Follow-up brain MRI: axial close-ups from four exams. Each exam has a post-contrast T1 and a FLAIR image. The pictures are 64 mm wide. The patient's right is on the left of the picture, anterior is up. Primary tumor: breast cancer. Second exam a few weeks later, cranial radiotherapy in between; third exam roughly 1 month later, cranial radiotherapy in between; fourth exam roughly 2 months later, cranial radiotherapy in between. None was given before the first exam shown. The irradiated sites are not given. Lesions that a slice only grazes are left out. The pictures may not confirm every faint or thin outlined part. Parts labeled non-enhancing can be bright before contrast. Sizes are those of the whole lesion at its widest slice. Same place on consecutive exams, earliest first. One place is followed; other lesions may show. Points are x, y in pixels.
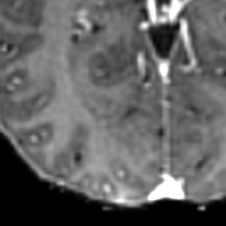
First exam: 6 × 5 mm, 0.03 mL, (122, 192).
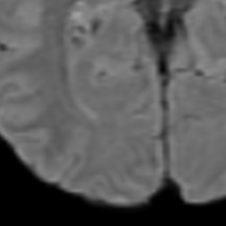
First exam, FLAIR: no edema outlined at this level.
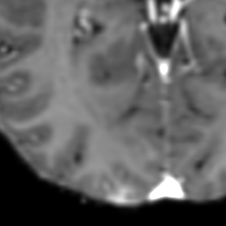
Second exam: 7 × 4 mm, 0.04 mL, (122, 194).
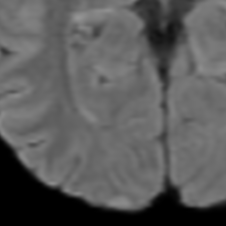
Second exam, FLAIR: no edema outlined at this level.
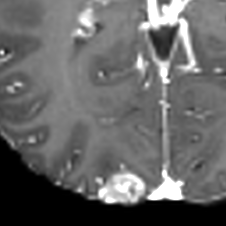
Third exam: 14 × 11 mm, 0.75 mL, (125, 186).
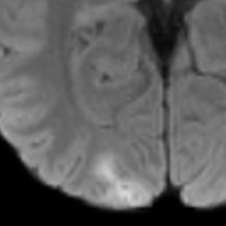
Third exam, FLAIR: edema 10 × 8 mm at this level, 1.2 mL in all.
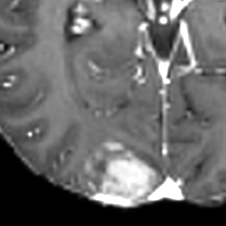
Fourth exam: 25 × 18 mm, 5.5 mL, (130, 179).
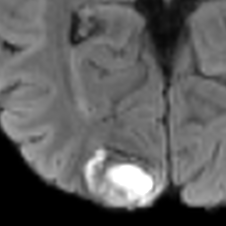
Fourth exam, FLAIR: edema 9 × 3 mm at this level, 1.7 mL in all.
Target: a lesion in the right occipital lobe. On the second exam, it measures 7 mm against 6 mm before (volume 0.03 to 0.04 mL). On the third exam, it has grown from 7 to 14 mm. On the fourth exam, it increased from 14 to 25 mm (volume 0.75 to 5.5 mL). Over the same time the edema increased from 0.03 to 1.7 mL.